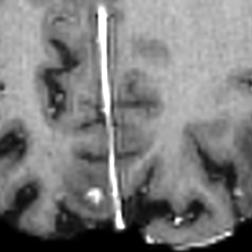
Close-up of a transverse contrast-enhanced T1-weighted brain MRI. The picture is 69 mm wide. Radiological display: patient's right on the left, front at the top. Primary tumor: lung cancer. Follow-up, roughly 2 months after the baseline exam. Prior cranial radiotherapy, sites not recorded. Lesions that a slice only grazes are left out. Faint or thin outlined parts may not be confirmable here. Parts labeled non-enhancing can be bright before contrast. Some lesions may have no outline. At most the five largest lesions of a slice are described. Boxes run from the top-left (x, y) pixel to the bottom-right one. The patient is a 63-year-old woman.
Findings: An enhancing metastasis in the paramedian parieto-occipital region measures 6 × 5 mm. In the picture: box (86, 187) to (106, 204).
Impression: Enhancing nodule in the paramedian parieto-occipital region.